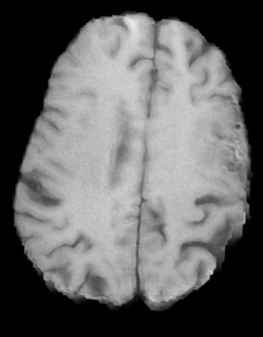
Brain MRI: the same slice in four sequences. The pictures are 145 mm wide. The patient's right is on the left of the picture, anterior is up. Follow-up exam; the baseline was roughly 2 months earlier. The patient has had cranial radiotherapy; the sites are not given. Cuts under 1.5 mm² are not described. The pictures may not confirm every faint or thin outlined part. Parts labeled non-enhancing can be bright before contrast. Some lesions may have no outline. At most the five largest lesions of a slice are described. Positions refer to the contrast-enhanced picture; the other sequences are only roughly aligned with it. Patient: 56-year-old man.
Pre-contrast T1-weighted image.
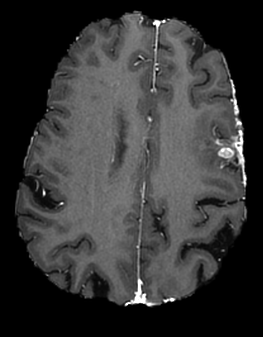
Contrast-enhanced T1-weighted image.
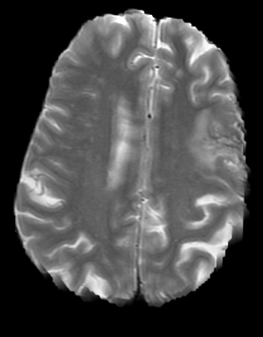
T2-weighted image.
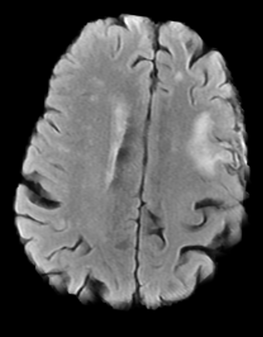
T2 FLAIR image.
There is a surgical cavity in the left frontal lobe, 13 × 7 mm on this slice. T2/FLAIR-bright signal of 35 × 22 mm, edema or treatment change, borders it. In the left frontal lobe there is enhancing tissue at the cavity margin, 19 × 15 mm. The bright signal around the cavity reaches it.